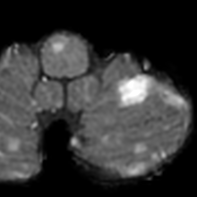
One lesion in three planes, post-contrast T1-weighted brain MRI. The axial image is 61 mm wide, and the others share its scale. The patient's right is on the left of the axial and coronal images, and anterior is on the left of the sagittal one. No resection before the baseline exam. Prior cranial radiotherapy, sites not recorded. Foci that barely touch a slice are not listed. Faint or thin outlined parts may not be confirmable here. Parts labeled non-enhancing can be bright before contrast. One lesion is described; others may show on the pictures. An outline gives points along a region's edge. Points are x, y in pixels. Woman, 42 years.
Axial: 12 × 10 mm, outline (136, 74) (145, 75) (151, 82) (146, 100) (133, 106) (119, 105) (119, 82) (131, 79).
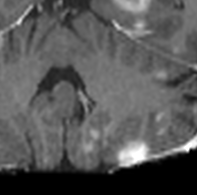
Coronal: 11 × 9 mm, outline (128, 142) (146, 142) (152, 158) (131, 167) (119, 166) (117, 153).
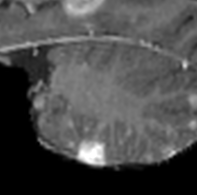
Sagittal: 10 × 9 mm, outline (81, 142) (103, 142) (106, 145) (106, 163) (97, 167) (81, 162) (77, 158).
There is an enhancing metastasis in the left cerebellar hemisphere. Overall size: 12 × 10 mm axially, 12 mm craniocaudally; volume 0.42 mL.